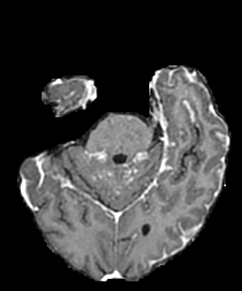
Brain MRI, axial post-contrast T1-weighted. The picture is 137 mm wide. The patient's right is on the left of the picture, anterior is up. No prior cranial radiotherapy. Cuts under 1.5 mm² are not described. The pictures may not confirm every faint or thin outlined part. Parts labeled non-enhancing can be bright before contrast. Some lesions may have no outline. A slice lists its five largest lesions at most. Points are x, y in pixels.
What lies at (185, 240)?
A plaque-like enhancing deposit over the left cerebral hemisphere measures 113 mm from end to end in 15 parts.